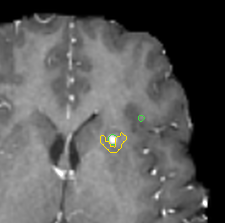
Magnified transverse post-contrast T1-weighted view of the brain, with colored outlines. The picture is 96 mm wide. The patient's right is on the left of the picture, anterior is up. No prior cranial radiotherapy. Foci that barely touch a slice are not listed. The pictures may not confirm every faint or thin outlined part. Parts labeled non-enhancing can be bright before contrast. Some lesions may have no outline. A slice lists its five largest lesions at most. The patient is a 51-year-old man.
Green: tumor; yellow: part labeled non-enhancing.
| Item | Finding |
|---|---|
| Lesion 1 | metastasis in the left deep gray matter, 11 × 8 mm, with a part labeled non-enhancing |
| Lesion 2 | faint lesion in the left fronto-insular region, 2 mm |